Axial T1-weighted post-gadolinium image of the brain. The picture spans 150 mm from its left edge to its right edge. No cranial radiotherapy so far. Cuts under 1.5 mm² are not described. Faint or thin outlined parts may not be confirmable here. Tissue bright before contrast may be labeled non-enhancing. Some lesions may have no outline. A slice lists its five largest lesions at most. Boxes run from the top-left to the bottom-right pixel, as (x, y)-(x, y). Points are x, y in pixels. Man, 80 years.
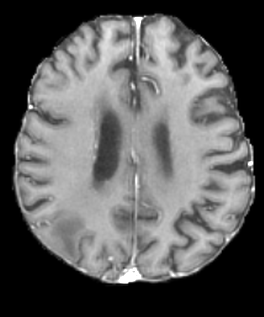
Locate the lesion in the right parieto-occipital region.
Box (108, 256)-(115, 260).
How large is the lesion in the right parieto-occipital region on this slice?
About 4 mm.